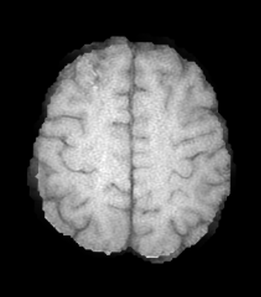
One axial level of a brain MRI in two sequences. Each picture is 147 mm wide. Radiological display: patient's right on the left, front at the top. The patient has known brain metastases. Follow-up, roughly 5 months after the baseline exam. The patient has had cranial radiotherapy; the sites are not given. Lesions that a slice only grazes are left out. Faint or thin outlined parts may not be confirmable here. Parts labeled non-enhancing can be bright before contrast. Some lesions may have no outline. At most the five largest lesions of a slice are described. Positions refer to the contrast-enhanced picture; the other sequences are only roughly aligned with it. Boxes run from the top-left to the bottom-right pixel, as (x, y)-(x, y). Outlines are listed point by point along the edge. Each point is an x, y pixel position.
Unenhanced T1-weighted image.
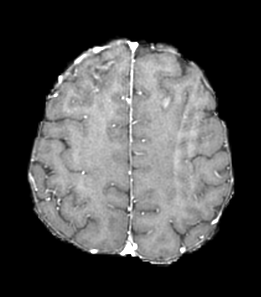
Contrast-enhanced T1-weighted image.
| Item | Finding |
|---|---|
| Cavity | in the right frontal lobe, 8 × 3 mm; parts at box (90, 75)-(98, 86) and box (93, 68)-(107, 74) |
| Lesion 1 | enhancement along the surgical cavity in the right frontal lobe, 22 × 9 mm in three parts; parts at box (92, 73)-(99, 79) and box (93, 88)-(99, 93) and outline (112, 61) (115, 61) (114, 63) (111, 64) (108, 67) (108, 68) (107, 69) (105, 69) (104, 68) (97, 68) (97, 66) (100, 66) (101, 67) (103, 65) (105, 65) (108, 62) (111, 62) |
| Lesion 2 | poorly enhancing lesion in the left frontal lobe, 7 × 5 mm; box (162, 98)-(171, 108) |